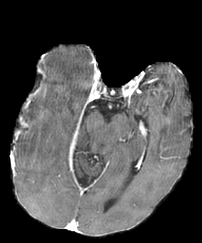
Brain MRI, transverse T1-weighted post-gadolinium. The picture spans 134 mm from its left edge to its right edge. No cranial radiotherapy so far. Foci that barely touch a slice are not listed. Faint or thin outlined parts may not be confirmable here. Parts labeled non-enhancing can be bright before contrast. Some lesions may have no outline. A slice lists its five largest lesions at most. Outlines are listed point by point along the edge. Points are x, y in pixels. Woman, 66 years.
Findings: There is a surgical cavity in the right temporal lobe, 48 × 15 mm on this slice. Position: outline 37,73 43,73 45,85 48,90 45,93 45,96 42,101 43,106 37,105 31,111 32,115 35,120 38,121 38,125 34,130 33,134 31,135 23,134 18,140 14,140 15,137 14,131 21,126 21,125 18,122 19,116 21,115 22,112 21,108 26,98 29,95 29,92 34,87 34,84 36,82.
Impression: Surgical cavity.